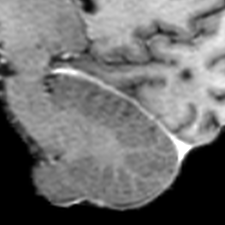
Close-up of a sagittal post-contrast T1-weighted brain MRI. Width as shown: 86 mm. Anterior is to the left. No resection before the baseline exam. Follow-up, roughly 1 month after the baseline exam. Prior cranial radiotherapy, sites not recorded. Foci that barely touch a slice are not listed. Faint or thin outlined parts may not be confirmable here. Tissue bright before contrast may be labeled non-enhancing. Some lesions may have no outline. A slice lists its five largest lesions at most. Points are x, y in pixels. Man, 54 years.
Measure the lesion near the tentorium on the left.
About 12 × 4 mm.
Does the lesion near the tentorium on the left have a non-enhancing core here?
No non-enhancing core is outlined in it.